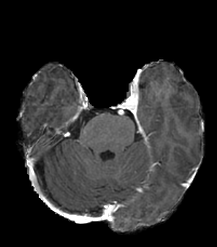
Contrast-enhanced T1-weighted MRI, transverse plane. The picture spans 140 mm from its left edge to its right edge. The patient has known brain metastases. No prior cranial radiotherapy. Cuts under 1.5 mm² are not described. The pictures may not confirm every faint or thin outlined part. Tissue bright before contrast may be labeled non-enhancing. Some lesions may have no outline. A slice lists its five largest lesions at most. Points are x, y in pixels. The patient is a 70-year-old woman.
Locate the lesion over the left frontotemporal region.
(131, 104).
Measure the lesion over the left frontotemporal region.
About 31 mm long and up to 8 mm thick.